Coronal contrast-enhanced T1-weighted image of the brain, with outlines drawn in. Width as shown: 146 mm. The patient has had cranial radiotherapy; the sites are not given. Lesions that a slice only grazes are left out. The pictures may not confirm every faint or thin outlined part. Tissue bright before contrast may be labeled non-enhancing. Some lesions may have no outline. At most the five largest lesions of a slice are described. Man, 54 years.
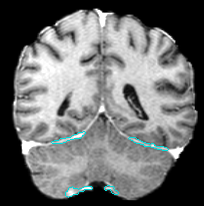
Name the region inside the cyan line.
An enhancing lesion, 25 × 4 mm, lies near the tentorium on the right. A sheet-like enhancing lesion over the right cerebellar hemisphere measures 20 mm long and up to 5 mm thick. Over the left cerebellar hemisphere there is a thin, surface-based enhancing metastasis, 10 mm long and up to 3 mm thick. An enhancing lesion near the tentorium on the left measures 29 × 4 mm.